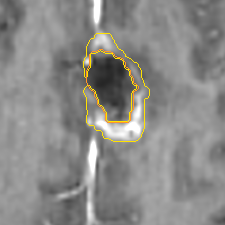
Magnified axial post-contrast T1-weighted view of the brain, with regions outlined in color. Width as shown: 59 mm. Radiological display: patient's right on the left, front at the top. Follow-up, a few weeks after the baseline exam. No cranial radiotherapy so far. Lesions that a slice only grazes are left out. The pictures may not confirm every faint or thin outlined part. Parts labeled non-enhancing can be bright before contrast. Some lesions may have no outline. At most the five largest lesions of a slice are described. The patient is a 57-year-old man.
Yellow: tumor; orange: surgical cavity.
- Postoperative cavity in the left frontal lobe, 21 × 12 mm.
- There is enhancement along the surgical cavity in the left cerebral hemisphere, measuring 30 mm long and up to 5 mm thick.